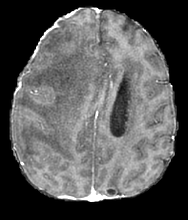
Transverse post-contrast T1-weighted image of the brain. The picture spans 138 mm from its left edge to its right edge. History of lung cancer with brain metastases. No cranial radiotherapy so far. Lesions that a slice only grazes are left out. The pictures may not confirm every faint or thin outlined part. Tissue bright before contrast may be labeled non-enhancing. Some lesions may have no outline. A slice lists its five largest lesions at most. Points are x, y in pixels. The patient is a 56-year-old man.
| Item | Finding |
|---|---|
| Lesion 1 | lesion in the left parieto-occipital region, 10 × 8 mm; (110, 191) |